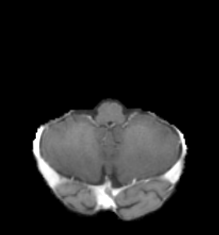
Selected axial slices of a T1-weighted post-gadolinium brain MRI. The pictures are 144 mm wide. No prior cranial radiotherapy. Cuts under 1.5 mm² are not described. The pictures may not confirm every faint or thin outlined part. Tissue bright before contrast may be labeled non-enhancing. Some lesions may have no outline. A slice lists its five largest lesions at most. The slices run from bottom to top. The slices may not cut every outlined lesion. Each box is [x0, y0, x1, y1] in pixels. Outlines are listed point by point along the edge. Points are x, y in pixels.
Slice 1: No metastasis recorded here.
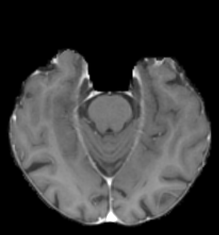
Slice 2: No metastasis is outlined at this level.
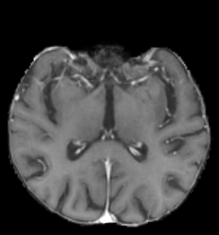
Slice 3: No metastasis recorded here.
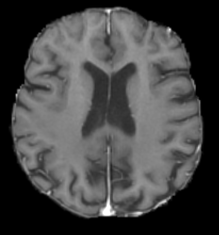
Slice 4: No metastasis recorded here.
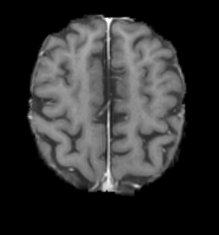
Slice 5: No lesion marked on this slice.
Findings: No metastasis is outlined on this exam.